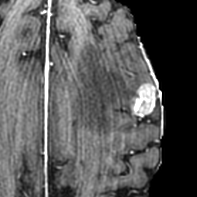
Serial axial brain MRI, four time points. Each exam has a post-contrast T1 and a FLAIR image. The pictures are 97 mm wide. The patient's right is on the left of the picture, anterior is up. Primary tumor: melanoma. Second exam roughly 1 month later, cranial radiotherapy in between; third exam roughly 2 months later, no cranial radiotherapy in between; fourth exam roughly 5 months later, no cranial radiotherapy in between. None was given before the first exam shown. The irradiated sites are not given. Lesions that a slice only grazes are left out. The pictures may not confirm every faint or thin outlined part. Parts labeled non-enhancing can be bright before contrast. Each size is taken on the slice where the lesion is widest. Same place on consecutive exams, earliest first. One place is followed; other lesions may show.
First exam: 47 mm across, 3.5 mL.
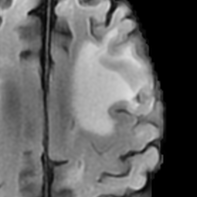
First exam, FLAIR: edema 53 × 40 mm at this level, 34 mL in all.
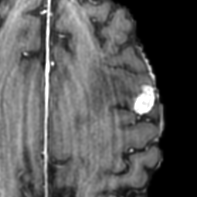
Second exam: 46 mm across, 3.0 mL.
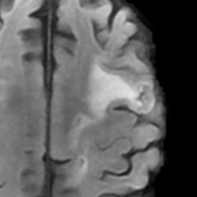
Second exam, FLAIR: edema 33 × 29 mm at this level, 7.6 mL in all.
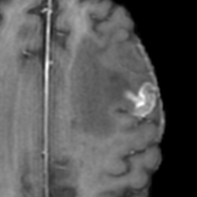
Third exam: 48 mm across, 3.7 mL.
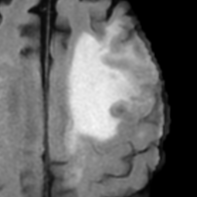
Third exam, FLAIR: edema 69 × 42 mm at this level, 48 mL in all.
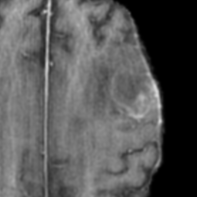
Fourth exam: 62 mm across, 11 mL.
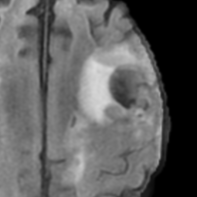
Fourth exam, FLAIR: edema 42 × 35 mm at this level, 19 mL in all.
Target: a sheet-like enhancing lesion over the left frontal region. On the second exam, it measures 46 mm against 47 mm before (volume 3.5 to 3.0 mL). On the third exam, it measures 48 mm, previously 46 mm (volume 3.0 to 3.7 mL). On the fourth exam, it has grown from 48 to 62 mm. Over the same time the edema decreased from 34 to 19 mL.